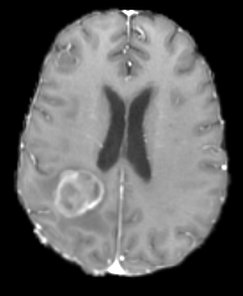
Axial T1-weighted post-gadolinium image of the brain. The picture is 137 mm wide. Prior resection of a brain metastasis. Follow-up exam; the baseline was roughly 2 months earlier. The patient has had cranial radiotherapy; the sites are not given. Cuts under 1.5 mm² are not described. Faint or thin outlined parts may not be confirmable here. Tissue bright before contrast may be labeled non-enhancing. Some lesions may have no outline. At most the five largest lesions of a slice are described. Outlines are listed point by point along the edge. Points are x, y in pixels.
In the right frontoparietal region there is a metastasis, 32 × 28 mm. It has a part labeled non-enhancing. In the picture: outline 81,168 103,180 104,197 92,211 66,220 53,206 53,191 64,170.